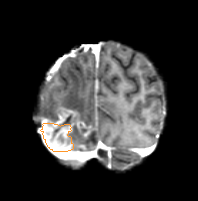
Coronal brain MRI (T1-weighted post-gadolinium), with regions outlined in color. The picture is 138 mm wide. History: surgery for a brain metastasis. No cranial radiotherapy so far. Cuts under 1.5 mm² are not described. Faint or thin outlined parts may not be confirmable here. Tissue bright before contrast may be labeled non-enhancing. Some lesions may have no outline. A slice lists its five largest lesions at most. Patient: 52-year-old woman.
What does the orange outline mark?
There is a surgical cavity near the tentorium on the right, 27 × 22 mm on this slice.